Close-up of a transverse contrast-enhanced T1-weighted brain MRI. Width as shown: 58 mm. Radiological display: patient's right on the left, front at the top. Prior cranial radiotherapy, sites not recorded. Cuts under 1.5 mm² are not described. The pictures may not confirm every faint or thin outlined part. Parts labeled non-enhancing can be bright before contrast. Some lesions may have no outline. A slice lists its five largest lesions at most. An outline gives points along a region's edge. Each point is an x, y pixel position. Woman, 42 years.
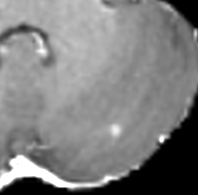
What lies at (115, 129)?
An enhancing lesion in the left cerebellar hemisphere measures 5 × 5 mm.
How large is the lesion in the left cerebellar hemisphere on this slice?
About 5 × 5 mm.